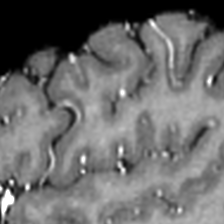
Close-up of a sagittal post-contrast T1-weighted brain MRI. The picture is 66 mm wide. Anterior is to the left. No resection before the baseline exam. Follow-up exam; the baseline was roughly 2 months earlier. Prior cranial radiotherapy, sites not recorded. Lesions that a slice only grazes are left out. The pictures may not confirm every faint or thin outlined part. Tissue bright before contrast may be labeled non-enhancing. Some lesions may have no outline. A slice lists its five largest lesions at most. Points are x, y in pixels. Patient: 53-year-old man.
{"lesion 1": "enhancing metastasis in the left frontoparietal region, 4 mm; (122, 91)"}